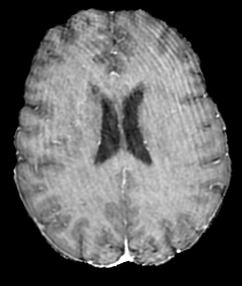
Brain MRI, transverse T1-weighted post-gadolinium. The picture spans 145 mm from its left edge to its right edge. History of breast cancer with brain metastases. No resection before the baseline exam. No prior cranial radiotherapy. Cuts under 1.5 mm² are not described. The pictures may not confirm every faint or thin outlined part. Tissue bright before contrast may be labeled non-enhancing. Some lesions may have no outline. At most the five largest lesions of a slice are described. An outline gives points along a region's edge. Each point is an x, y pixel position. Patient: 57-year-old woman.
- Three lesions are outlined on this slice.
- There is a plaque-like enhancing deposit over the right parieto-occipital region, measuring 36 mm from end to end in four parts. Location in the picture: largest parts at outline 35,220 37,220 40,226 37,226 37,224 and (43, 233) and (62, 251).
- Over the left parieto-occipital region there is a sheet-like enhancing lesion, 7 × 2 mm. Location in the picture: outline 165,259 168,259 165,263 157,265 157,263 160,263 162,261 164,261.
- There is a plaque-like enhancing deposit over the left parieto-occipital region, measuring 7 × 2 mm. It barely stands out from the surrounding brain here. Position: (195, 240).